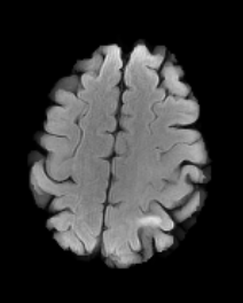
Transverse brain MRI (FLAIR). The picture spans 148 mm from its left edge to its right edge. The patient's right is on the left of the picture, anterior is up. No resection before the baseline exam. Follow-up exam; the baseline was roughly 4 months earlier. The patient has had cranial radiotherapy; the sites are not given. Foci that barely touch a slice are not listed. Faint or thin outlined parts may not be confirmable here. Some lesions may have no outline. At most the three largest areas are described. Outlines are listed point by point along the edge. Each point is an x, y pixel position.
Edema of 15 × 8 mm is seen at this level, with no outlined lesion in it. Extent of the bright signal: outline 147,214 157,215 161,218 161,225 155,227 139,226 137,220.